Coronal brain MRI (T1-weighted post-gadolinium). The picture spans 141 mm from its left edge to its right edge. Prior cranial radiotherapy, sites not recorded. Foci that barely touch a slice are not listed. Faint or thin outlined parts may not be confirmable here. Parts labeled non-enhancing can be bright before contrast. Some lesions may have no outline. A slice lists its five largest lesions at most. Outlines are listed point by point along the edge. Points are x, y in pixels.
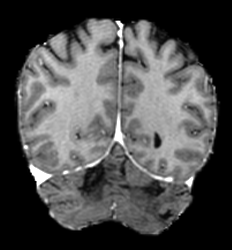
Postoperative cavity in the right posterior fossa, 23 × 13 mm. Position: parts at outline (102, 161) (106, 175) (98, 189) (91, 193) (85, 193) (82, 190) (78, 190) (77, 188) (83, 184) (83, 176) (86, 169) and outline (120, 184) (127, 184) (129, 185) (129, 189) (124, 189) and outline (155, 178) (160, 180) (161, 186) (166, 189) (158, 197) (152, 197) (146, 194) (141, 187) (150, 183). A resection cavity of 8 × 6 mm lies in the left cerebellar hemisphere. Position: outline (167, 210) (171, 210) (172, 217) (169, 218) (167, 220) (163, 218) (160, 218) (159, 217) (159, 214) (161, 213) (162, 214) (163, 214) (166, 212).